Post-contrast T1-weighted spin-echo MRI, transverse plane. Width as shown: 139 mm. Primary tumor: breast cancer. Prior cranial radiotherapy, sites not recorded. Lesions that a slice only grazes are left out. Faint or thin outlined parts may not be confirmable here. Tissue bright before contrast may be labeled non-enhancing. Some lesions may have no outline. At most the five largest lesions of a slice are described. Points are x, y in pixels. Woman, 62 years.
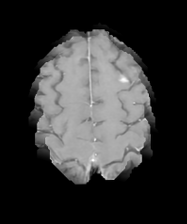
In the left frontal lobe there is an enhancing lesion, 8 × 5 mm. Location in the picture: (121, 80).